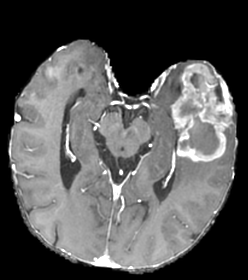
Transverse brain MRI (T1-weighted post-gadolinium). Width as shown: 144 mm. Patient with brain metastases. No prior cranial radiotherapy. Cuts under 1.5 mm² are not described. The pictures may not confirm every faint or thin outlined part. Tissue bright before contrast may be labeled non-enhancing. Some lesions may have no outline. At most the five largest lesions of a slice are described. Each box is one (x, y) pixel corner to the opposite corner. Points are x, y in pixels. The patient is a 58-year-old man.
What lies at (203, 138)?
Outlined tumor tissue touching the cavity in the left cerebral hemisphere measures 58 × 36 mm. It has a part labeled non-enhancing.
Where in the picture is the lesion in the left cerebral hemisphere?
Box (172, 64) to (232, 162).
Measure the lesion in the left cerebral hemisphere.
About 58 × 36 mm.